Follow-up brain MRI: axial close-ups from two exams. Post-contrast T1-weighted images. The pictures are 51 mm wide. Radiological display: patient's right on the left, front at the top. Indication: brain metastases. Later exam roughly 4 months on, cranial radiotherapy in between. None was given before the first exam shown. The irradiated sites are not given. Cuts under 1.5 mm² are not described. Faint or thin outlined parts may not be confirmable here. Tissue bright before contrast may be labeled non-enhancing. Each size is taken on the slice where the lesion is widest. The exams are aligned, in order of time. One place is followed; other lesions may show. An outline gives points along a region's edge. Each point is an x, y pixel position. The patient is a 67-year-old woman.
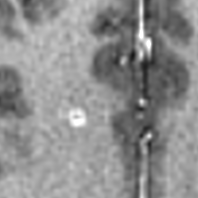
First exam: 8 × 5 mm, 0.12 mL, outline 73,107 86,112 89,118 86,126 72,127 69,120 62,115 63,110.
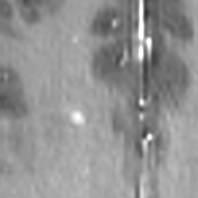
Second exam: 7 × 4 mm, 0.08 mL in two parts, outline 71,110 84,110 86,123 74,124 69,115.
Target: a lesion in the right frontal lobe. On the second exam, it has a volume of 0.08 mL, previously 0.12 mL.